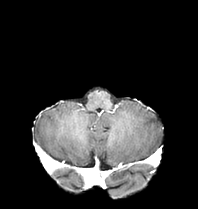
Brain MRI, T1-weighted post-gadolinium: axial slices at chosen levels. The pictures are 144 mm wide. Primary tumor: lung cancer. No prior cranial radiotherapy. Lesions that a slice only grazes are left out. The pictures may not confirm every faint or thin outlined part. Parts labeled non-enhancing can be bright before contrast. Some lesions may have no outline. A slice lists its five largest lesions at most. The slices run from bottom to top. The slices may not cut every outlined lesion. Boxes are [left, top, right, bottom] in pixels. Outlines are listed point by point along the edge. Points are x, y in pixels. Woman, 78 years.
Slice 1: No lesion marked on this slice.
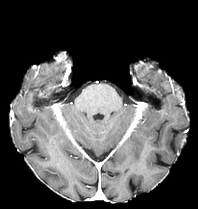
Slice 2: No metastasis is outlined at this level.
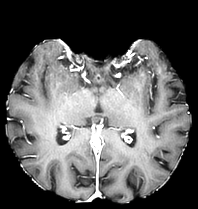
Slice 3: Lesion in the right temporal lobe, 2 mm, box [28, 132, 31, 134].
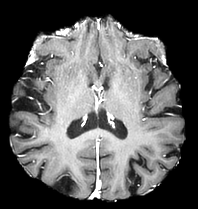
Slice 4: No lesion marked on this slice.
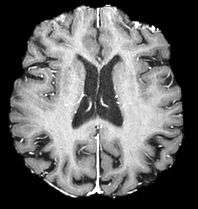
Slice 5: Metastatic lesion in the right frontal lobe, 2 mm.
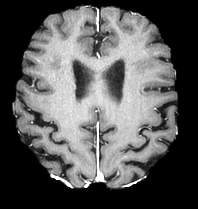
Slice 6: No lesion marked on this slice.
- Two metastases are outlined on this exam, with a total volume of 0.02 mL.
- The largest by volume, 2 mm, is in the right frontal lobe.